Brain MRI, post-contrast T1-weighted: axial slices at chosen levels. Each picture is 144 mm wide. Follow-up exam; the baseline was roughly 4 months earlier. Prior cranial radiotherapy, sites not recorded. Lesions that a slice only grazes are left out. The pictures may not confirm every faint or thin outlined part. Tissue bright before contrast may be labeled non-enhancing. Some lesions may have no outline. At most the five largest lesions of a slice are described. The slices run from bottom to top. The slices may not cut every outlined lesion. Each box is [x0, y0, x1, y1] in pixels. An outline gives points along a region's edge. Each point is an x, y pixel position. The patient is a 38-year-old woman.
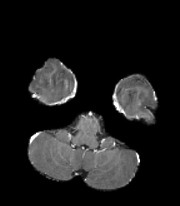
Slice 1: No lesion marked on this slice.
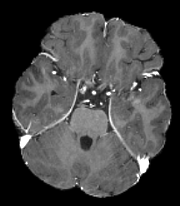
Slice 2: No lesion marked on this slice.
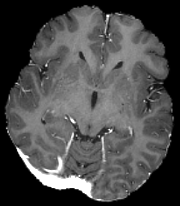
Slice 3: No metastasis is outlined at this level.
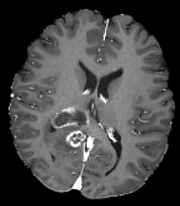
Slice 4: Enhancing tissue at the cavity margin in the right cerebral hemisphere, 33 × 32 mm in two parts, parts at outline 68,107 83,108 89,112 90,116 90,125 83,132 86,138 76,148 66,142 66,135 78,128 74,126 55,129 51,124 56,113 60,113 62,109, except outline 76,111 81,111 85,114 85,125 79,125 77,122 71,122 70,120 70,122 59,126 55,124 56,117 61,113 68,113 72,116 74,116 and outline 74,134 81,134 82,137 79,138 80,142 74,143 72,140 70,140 and outline 74,137 76,137 76,139 74,139; surgical cavity in the right cerebral hemisphere, 25 × 14 mm; parts at outline 76,111 81,111 85,114 85,125 79,125 78,123 71,122 70,120 70,122 59,126 55,124 56,117 61,113 68,113 73,116 and outline 73,134 76,134 76,135 77,134 81,134 82,135 82,137 79,139 80,139 80,142 78,142 75,144 72,140 70,140 70,137 71,137; surgical cavity in the right cerebral hemisphere, 11 × 6 mm; outline 67,126 75,126 77,128 79,128 78,129 76,131 72,131 70,133 67,133 67,132 65,128 66,128 67,127.
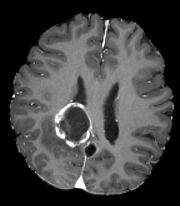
Slice 5: Enhancing tissue at the cavity margin in the right cerebral hemisphere, 37 mm long and up to 7 mm thick, outline 71,101 82,104 93,122 88,140 74,149 57,137 53,119, except outline 72,105 74,107 82,108 90,122 88,130 80,138 79,143 70,142 67,140 65,138 65,132 63,131 60,133 60,129 57,126 64,118 65,111; surgical cavity in the right cerebral hemisphere, 31 × 26 mm; outline 71,105 74,107 82,108 90,122 88,131 82,136 79,143 70,142 67,140 65,138 65,133 63,131 60,133 59,127 57,126 64,118 65,111.
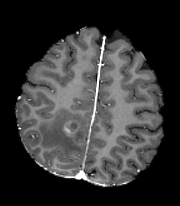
Slice 6: Enhancing tissue at the cavity margin in the right cerebral hemisphere, 14 × 12 mm, outline 68,120 76,120 79,123 79,130 75,135 71,135 70,137 64,131 64,126, except outline 75,123 76,128 74,129 71,128 71,125; surgical cavity in the right cerebral hemisphere, 5 mm; box [71, 123, 76, 129].
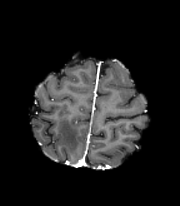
Slice 7: No lesion marked on this slice.
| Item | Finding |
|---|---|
| Cavity | in the right cerebral hemisphere, 31 × 27 mm, with 8.4 mL of enhancing tissue at its margin |
| Cavity 2 | in the right cerebral hemisphere, 11 × 6 mm, with no outlined tumor touching it |